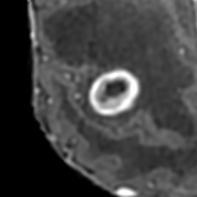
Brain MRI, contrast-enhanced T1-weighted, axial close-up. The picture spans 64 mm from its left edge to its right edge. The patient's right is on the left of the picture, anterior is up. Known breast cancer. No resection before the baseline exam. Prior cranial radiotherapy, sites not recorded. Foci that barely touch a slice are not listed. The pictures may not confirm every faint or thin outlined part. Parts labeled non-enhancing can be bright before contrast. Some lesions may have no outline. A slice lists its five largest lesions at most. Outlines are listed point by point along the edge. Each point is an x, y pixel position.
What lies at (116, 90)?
An enhancing metastasis in the right frontoparietal region measures 19 × 16 mm. Its center does not enhance.
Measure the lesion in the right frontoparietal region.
About 19 × 16 mm.